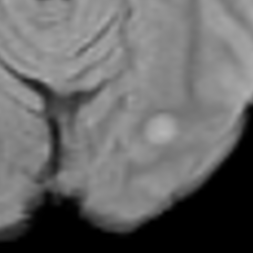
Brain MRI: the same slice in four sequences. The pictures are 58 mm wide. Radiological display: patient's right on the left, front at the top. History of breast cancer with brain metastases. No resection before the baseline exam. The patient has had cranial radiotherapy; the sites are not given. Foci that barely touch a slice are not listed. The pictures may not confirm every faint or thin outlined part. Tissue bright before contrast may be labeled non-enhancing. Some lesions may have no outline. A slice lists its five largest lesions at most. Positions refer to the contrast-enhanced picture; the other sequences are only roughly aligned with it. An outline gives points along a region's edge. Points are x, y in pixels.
FLAIR image.
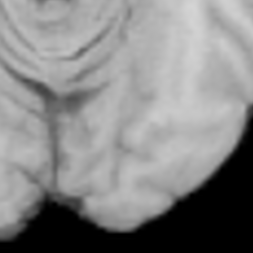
Pre-contrast T1-weighted image.
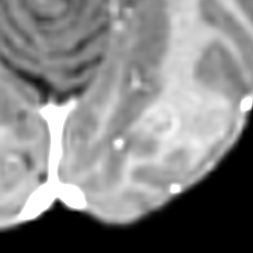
T1-weighted post-gadolinium image.
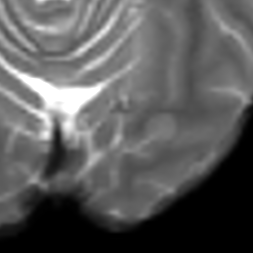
T2-weighted image.
A faint lesion, 9 × 9 mm in two parts, lies near the tentorium on the left. T2/FLAIR-bright signal of 6 × 4 mm, in keeping with edema, is outlined beside it. In the picture: parts at outline (156, 103) (173, 104) (181, 116) (181, 128) (171, 141) (160, 140) (152, 129) (156, 121) (143, 116) and outline (145, 125) (150, 126) (149, 131) (144, 130).